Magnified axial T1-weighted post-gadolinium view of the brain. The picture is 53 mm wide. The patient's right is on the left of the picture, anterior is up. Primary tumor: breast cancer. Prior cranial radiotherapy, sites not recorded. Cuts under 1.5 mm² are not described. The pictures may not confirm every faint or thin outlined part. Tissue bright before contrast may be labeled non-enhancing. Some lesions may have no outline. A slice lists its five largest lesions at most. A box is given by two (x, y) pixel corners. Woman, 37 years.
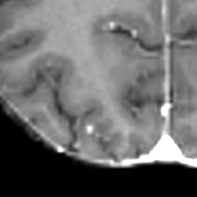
- In the right parieto-occipital region there is an enhancing nodule, 4 mm. In the picture: box (85, 121)-(95, 134).